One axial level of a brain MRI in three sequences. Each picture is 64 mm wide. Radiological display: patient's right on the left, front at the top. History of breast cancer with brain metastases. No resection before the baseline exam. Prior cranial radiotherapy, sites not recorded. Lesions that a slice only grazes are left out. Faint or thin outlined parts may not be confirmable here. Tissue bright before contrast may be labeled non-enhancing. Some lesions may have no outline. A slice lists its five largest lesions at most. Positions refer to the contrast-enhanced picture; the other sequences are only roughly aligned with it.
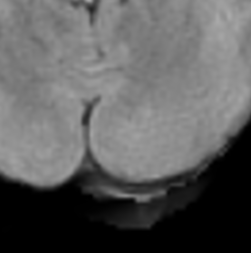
FLAIR image.
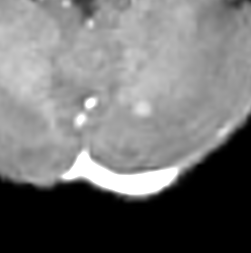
Post-contrast T1-weighted image.
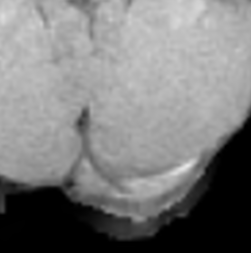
Pre-contrast T1-weighted image.
- An enhancing lesion, 6 × 5 mm, lies in the left cerebellar hemisphere. There is no edema around it at this level.